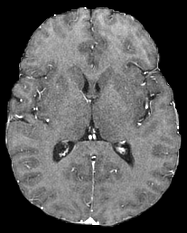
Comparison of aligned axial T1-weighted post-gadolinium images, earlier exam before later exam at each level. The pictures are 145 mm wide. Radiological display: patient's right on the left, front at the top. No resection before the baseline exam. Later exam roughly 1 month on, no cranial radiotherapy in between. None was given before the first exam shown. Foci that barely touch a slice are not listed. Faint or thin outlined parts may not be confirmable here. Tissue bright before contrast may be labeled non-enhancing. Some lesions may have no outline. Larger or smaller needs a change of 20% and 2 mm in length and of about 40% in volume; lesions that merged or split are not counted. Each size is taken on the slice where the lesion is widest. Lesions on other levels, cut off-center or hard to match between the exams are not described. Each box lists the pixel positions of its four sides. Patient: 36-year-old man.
Level 1, earlier: no lesion outlined.
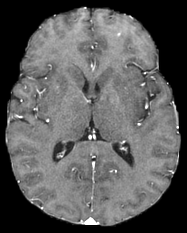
Level 1, later: the lesion in the left frontal lobe is new, measuring 4 mm, box left=117, top=32, right=122, bottom=37.
{"changes": "one new"}